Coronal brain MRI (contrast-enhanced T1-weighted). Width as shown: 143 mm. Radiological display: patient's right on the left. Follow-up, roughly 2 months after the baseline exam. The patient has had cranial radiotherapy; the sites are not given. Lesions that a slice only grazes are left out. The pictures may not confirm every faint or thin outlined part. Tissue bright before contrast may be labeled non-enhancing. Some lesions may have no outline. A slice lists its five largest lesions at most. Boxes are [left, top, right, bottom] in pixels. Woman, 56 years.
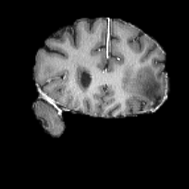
- A resection cavity of 7 × 6 mm lies in the left frontal lobe. Position: box [154, 97, 161, 105].